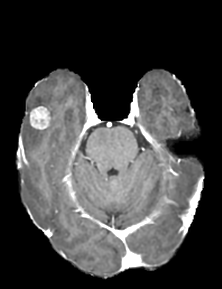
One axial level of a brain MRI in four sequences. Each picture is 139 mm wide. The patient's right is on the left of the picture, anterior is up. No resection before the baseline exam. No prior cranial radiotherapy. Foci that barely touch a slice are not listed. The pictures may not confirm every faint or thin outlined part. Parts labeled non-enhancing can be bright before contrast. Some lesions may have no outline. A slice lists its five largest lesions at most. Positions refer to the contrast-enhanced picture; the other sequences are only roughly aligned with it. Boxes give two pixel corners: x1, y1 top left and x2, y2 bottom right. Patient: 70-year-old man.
Contrast-enhanced T1-weighted image.
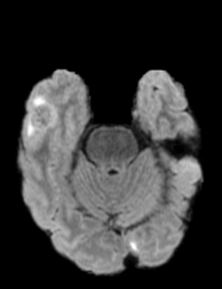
T2 FLAIR image.
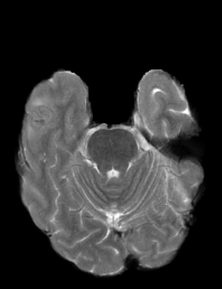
T2-weighted image.
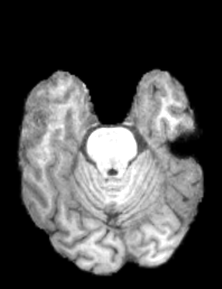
Pre-contrast T1-weighted image.
An enhancing metastasis in the right temporal lobe measures 16 × 15 mm. A small part of it does not enhance. Surrounding edema measures 30 × 23 mm on this slice. Position: box x1=30 y1=106 x2=52 y2=131.